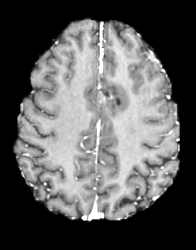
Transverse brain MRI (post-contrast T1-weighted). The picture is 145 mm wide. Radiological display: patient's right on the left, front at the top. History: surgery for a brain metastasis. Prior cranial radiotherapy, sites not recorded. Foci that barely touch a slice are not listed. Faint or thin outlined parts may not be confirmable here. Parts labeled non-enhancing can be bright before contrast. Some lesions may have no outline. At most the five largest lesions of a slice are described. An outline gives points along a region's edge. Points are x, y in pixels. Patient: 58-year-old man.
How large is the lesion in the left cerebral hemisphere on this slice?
About 12 mm long and up to 3 mm thick.
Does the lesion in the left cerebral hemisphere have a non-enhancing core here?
No non-enhancing core is outlined in it.